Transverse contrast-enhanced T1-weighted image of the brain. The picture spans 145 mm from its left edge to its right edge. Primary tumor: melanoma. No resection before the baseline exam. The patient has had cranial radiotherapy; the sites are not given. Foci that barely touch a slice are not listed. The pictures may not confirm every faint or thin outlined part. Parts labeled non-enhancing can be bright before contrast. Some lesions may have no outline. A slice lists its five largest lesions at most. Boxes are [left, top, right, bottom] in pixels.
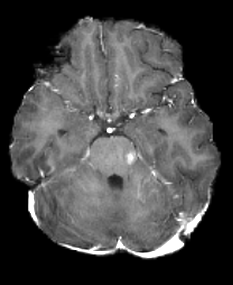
{"lesion 1": "metastasis in the left side of the brainstem, 9 × 6 mm; box [127, 151, 136, 165]"}